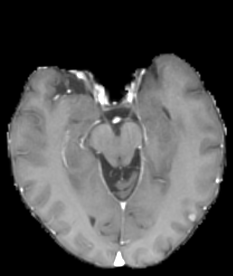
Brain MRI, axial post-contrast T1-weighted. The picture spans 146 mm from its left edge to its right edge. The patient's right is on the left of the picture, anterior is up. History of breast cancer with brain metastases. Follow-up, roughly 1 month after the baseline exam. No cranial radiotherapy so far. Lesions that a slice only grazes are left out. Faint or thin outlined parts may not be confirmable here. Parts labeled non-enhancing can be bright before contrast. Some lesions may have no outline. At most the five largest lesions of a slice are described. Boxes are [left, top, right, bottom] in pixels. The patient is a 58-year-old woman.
An enhancing metastasis in the left occipital lobe measures 6 × 6 mm. Position: box [188, 214, 196, 222].